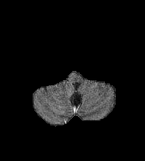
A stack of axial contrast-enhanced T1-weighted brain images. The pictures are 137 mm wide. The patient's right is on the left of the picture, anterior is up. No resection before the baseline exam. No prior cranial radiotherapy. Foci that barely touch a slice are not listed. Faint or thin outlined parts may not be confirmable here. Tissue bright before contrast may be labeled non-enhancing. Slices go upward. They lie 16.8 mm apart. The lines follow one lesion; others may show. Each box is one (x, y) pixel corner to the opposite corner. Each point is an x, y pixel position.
Slice 1: the lesion has no outline here.
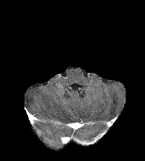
Slice 2: 18 mm long and up to 3 mm thick, box (76, 141) to (95, 145).
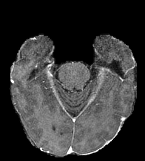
Slice 3: 57 mm from end to end in four parts, largest parts at box (75, 151) to (79, 155) and (93, 151) and (122, 122).
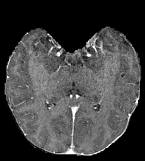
Slice 4: 94 mm from end to end in three parts, parts at (128, 119) and (136, 102) and box (139, 78) to (141, 97).
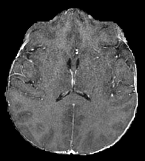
Slice 5: 100 mm from end to end in four parts, largest parts at (135, 111) and box (134, 64) to (138, 95) and box (137, 98) to (138, 104).
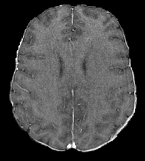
Slice 6: 124 mm from end to end in four parts, largest parts at (129, 117) and (120, 27) and box (129, 59) to (132, 70).
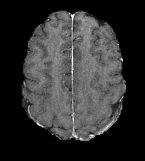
Slice 7: 69 mm from end to end in three parts, parts at (106, 128) and (123, 93) and box (124, 90) to (126, 92).
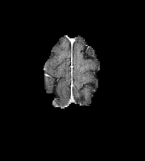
Slice 8: the lesion has no outline here.
- There is a sheet-like enhancing lesion over the left cerebral hemisphere.
- It extends over 124 mm in the axial plane and 99 mm in height; volume 12 mL.